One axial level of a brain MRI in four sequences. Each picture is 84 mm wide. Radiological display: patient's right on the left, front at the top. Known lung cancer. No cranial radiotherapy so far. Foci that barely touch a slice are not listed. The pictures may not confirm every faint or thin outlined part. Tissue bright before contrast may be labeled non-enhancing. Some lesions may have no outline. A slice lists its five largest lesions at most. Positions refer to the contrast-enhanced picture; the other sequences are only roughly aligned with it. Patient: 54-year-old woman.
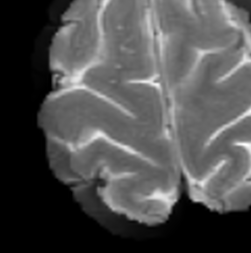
T2-weighted image.
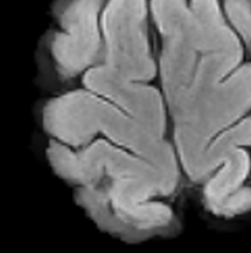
T2 FLAIR image.
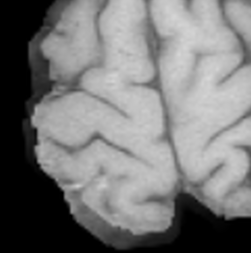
Unenhanced T1-weighted image.
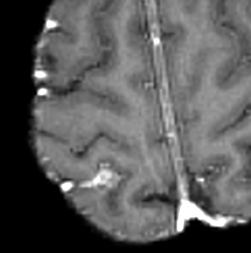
T1-weighted post-gadolinium image.
Findings: A metastatic lesion, 14 × 7 mm, lies in the right parietal lobe.
Impression: Metastatic lesion in the right parietal lobe.